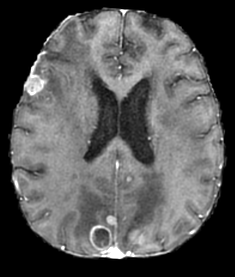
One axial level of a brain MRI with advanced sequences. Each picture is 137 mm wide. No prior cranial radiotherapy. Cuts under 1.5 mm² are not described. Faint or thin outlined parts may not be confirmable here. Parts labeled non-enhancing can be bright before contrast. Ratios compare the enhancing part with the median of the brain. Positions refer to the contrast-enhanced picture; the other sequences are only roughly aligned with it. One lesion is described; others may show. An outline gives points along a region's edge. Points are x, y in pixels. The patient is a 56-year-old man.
Contrast-enhanced T1-weighted image.
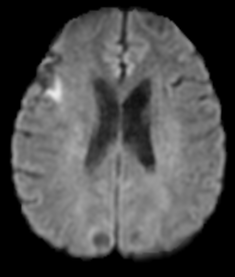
Diffusion-weighted image.
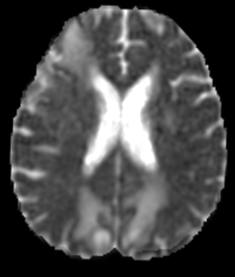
ADC map.
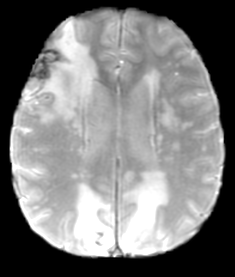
Susceptibility-weighted image.
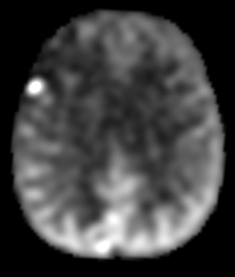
ASL perfusion image.
Findings: In the right parieto-occipital region there is a ring-enhancing metastasis, 24 × 16 mm. It enhances as a rim around a non-enhancing center. Location in the picture: outline 110,214 115,218 115,225 107,226 113,232 113,249 109,253 100,254 93,249 88,234 93,225 105,225. The ADC of the enhancing part is about 1.4 times that of brain. There is no marked susceptibility signal loss in it. The ASL signal of the enhancing part is about 2.3 times that of brain.